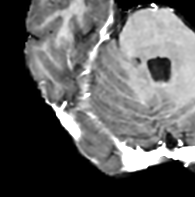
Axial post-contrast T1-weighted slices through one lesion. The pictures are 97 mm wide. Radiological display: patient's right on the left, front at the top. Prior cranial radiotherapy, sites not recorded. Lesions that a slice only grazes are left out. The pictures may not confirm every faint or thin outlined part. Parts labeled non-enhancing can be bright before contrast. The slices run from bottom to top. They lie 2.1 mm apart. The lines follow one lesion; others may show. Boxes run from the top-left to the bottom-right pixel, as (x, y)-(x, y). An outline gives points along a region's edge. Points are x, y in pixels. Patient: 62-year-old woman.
Slice 1: the lesion has no outline here.
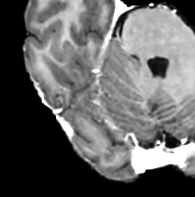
Slice 2: 6 × 2 mm in two parts, faint, parts at box (59, 90)-(62, 94) and box (59, 96)-(63, 102).
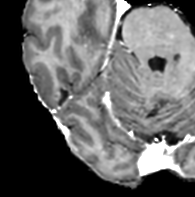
Slice 3: 5 × 2 mm, outline (66, 102) (66, 106) (65, 107) (63, 107) (60, 110) (57, 109) (58, 106) (60, 107) (61, 107).
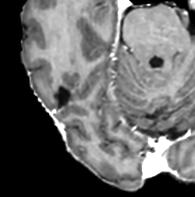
Slice 4: 8 × 2 mm in two parts, faint, parts at box (58, 107)-(65, 111) and box (69, 101)-(73, 105).
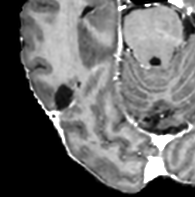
Slice 5: 14 × 4 mm in two parts, parts at box (55, 111)-(63, 118) and box (69, 99)-(76, 109).
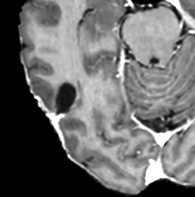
Slice 6: 18 × 4 mm in three parts, parts at box (55, 113)-(65, 120) and box (72, 104)-(75, 108) and box (76, 93)-(80, 99).
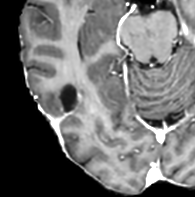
Slice 7: 20 × 6 mm in two parts, parts at outline (70, 111) (74, 112) (71, 116) (69, 116) (61, 124) (55, 124) (55, 119) (56, 118) (61, 117) (64, 113) (67, 113) and box (77, 92)-(83, 103).
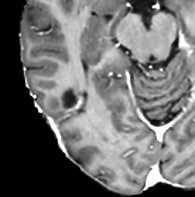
Slice 8: 11 mm long and up to 3 mm thick, outline (78, 96) (83, 97) (83, 104) (81, 107) (79, 109) (67, 113) (66, 112) (67, 109) (72, 108) (78, 102) (79, 100).
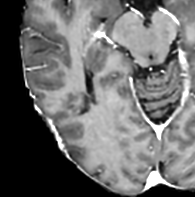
Slice 9: 2 mm, box (78, 99)-(80, 104).
There is enhancement along the surgical cavity in the right temporal lobe. It extends over 20 mm in the axial plane and 15 mm in height; volume 0.27 mL.